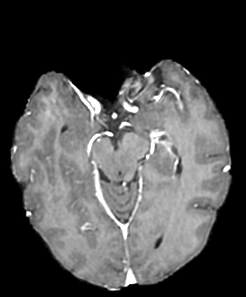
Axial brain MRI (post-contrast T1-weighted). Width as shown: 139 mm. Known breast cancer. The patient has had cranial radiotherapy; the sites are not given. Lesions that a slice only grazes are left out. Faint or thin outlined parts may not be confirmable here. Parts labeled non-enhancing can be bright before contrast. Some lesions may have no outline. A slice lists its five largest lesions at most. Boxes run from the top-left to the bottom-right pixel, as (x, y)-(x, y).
{"lesion 1": "faint lesion in the right temporo-occipital region, 10 × 6 mm; box (79, 222)-(96, 232)"}